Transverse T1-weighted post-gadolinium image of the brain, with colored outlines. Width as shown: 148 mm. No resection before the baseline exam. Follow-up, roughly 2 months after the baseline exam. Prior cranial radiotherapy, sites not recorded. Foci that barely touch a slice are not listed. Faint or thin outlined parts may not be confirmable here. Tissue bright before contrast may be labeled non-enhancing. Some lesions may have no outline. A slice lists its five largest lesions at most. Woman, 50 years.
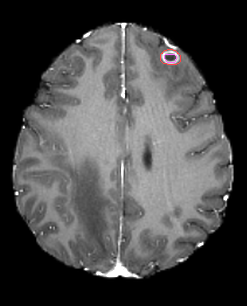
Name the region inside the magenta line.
The non-enhancing core, 7 × 6 mm.
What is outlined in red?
In the left frontal lobe there is an enhancing metastasis, 12 × 9 mm. It enhances as a rim around a non-enhancing center.